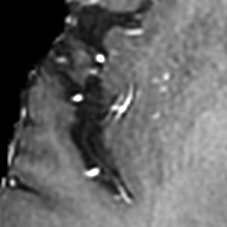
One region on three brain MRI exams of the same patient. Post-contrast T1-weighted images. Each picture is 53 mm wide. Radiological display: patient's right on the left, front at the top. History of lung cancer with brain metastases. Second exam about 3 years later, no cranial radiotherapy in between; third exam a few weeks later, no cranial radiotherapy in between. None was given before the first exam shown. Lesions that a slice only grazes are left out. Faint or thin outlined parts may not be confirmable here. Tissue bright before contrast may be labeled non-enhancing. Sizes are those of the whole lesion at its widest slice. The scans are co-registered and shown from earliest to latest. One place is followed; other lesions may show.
First exam: no lesion outlined at this place.
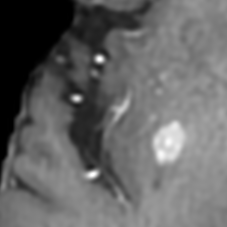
Second exam: 12 × 9 mm, 0.49 mL.
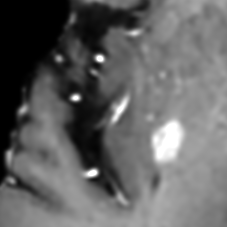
Third exam: 13 × 8 mm, 0.44 mL.
The images follow a lesion in the right deep gray matter. On the second exam, it is new, measuring 12 mm. On the third exam, it measures 13 mm against 12 mm before (volume 0.49 to 0.44 mL).